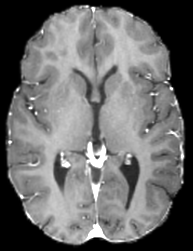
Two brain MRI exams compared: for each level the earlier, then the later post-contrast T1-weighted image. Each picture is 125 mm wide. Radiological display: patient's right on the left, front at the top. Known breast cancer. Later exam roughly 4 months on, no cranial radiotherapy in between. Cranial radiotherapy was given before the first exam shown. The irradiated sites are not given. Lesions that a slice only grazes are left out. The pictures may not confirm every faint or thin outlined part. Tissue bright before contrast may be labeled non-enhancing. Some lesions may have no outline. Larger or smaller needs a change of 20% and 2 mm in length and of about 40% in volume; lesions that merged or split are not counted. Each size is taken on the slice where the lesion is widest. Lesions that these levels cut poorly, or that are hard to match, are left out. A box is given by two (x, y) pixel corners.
Level 1, earlier: no lesion outlined.
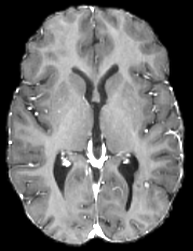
Level 1, later: the lesion in the left cerebral hemisphere was not there before and measures 6 mm, box (142, 182)-(149, 190).
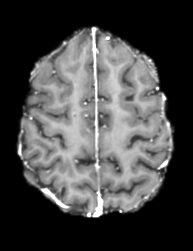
Level 2, earlier: lesion in the right frontal lobe, 3 mm, faint, box (72, 112)-(75, 115).
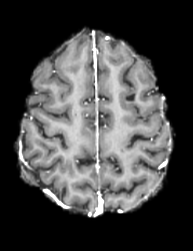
Level 2, later: the lesion in the right frontal lobe is not outlined any more (3 mm before).
- Among the lesions described: one new and one no longer outlined.